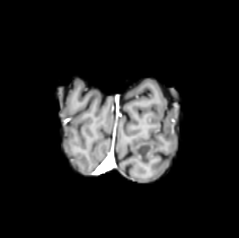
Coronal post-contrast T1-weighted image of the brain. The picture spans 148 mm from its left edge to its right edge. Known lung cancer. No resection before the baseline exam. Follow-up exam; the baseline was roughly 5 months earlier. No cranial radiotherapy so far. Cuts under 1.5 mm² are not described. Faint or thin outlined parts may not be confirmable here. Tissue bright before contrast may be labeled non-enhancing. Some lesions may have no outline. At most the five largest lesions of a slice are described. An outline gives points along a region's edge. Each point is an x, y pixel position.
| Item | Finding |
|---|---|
| Lesion 1 | metastatic lesion in the left occipital lobe, 13 × 12 mm; outline 138,144 154,147 154,149 151,148 149,150 150,155 147,157 147,158 149,159 147,164 142,162 141,158 138,159 139,155 138,150 135,146 |